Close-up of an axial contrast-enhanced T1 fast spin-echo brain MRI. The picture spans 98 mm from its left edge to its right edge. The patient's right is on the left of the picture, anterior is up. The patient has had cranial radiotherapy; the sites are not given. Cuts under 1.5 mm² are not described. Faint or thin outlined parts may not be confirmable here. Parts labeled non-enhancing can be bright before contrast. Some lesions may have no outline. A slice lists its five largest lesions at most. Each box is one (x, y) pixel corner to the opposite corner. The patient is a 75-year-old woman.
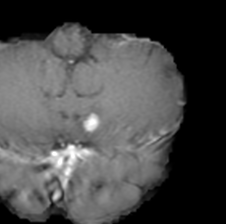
Findings: There is an enhancing lesion in the left cerebellar hemisphere, measuring 9 × 8 mm. Location in the picture: box (83, 111) to (101, 129).
Impression: Enhancing metastasis in the left cerebellar hemisphere.